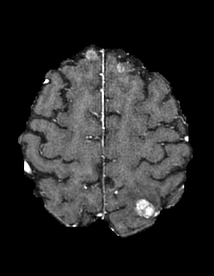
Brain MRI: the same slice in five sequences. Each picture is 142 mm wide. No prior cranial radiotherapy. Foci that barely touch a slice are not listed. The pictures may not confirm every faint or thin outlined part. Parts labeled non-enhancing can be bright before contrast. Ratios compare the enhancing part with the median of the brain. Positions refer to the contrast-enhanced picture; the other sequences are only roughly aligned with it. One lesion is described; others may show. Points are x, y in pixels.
Contrast-enhanced T1-weighted image.
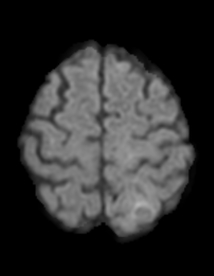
Diffusion-weighted image.
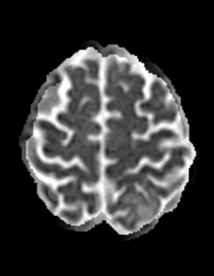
ADC map.
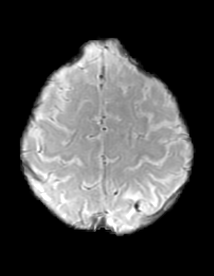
Susceptibility-weighted image.
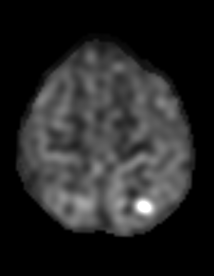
Arterial spin labeling perfusion image.
An enhancing lesion, 15 × 13 mm, lies in the left parietal lobe. Location in the picture: (145, 209). The ADC of the enhancing part is about 1.5 times that of brain. There is no marked susceptibility signal loss in it. The ASL signal of the enhancing part is about 2.6 times that of brain.